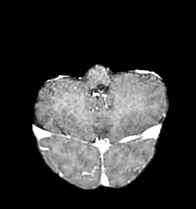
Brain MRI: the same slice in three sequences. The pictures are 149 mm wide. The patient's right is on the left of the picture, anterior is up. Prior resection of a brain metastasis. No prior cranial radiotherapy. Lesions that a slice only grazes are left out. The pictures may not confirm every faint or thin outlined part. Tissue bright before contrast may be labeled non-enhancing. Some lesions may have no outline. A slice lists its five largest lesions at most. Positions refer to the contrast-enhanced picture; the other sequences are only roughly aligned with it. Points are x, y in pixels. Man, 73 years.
Contrast-enhanced T1-weighted image.
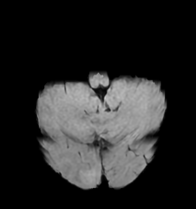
T2 FLAIR image.
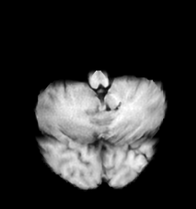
Unenhanced T1-weighted image.
An enhancing lesion, 12 × 5 mm in two parts, lies in the right occipital region. Edema of 14 × 12 mm is outlined next to it on this slice. In the picture: parts at (92, 172) and (89, 179).